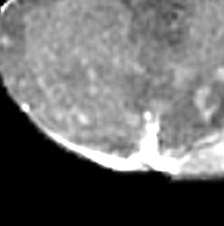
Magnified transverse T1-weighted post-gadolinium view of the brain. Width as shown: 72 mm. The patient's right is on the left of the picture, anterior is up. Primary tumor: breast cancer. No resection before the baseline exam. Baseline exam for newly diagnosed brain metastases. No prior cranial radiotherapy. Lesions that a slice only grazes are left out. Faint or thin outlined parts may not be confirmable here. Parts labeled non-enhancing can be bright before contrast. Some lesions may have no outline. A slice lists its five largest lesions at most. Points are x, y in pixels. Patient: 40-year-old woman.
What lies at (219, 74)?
A metastasis in the left cerebellar hemisphere measures 5 × 4 mm in the part shown.